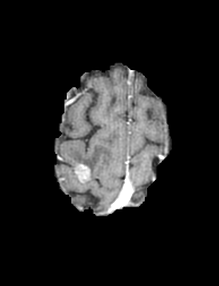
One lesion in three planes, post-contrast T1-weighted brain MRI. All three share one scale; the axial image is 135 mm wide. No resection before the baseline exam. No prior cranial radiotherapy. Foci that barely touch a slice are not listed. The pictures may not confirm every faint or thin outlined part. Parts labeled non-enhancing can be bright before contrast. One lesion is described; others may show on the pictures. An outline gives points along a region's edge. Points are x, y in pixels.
Axial: 13 × 10 mm, outline (78, 164) (85, 164) (90, 168) (91, 178) (88, 182) (81, 183) (78, 181) (75, 174) (75, 167).
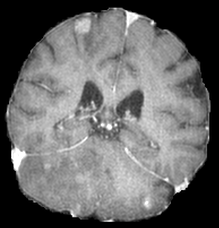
Coronal: 12 × 10 mm, outline (83, 18) (88, 18) (91, 21) (91, 29) (87, 34) (79, 35) (75, 31) (75, 24) (79, 19).
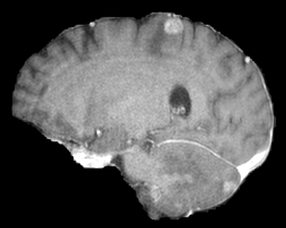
Sagittal: 13 × 12 mm, outline (172, 18) (181, 19) (182, 21) (183, 29) (180, 34) (165, 33) (164, 24) (168, 19).
There is a metastasis in the right frontoparietal region. It measures 13 × 10 mm in the axial plane and 11 mm in total height, with a volume of 0.68 mL.